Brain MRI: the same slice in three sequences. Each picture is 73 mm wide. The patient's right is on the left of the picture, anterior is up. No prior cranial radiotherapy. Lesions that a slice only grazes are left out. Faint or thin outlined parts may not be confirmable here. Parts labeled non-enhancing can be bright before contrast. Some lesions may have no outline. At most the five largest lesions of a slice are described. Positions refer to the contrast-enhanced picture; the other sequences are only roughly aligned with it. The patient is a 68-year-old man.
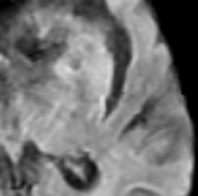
T2 FLAIR image.
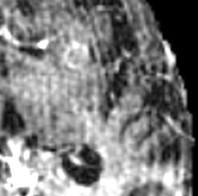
Post-contrast T1-weighted image.
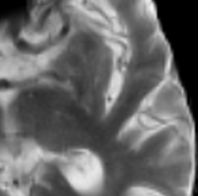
T2-weighted image.
In the left deep gray matter there is a metastasis, 11 × 10 mm. It has a non-enhancing center. Bright T2/FLAIR signal (edema) of 8 × 6 mm is outlined beside it.